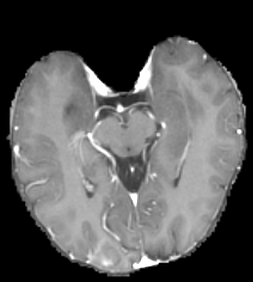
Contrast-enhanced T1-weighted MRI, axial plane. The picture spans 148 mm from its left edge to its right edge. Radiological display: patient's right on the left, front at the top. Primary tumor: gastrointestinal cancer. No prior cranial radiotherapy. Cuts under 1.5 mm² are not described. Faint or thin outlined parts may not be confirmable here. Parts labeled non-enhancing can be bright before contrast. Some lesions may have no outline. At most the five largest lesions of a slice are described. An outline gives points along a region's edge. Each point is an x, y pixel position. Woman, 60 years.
A lesion, 18 × 15 mm in two parts, lies in the right parieto-occipital region. It has a part labeled non-enhancing. Position: parts at outline (88, 249) (92, 249) (92, 253) (94, 255) (98, 256) (101, 252) (106, 257) (113, 257) (112, 261) (114, 266) (101, 267) (99, 262) (96, 263) (94, 261) (89, 261) and outline (100, 240) (104, 240) (104, 242) (100, 245) (99, 251) (97, 252) (93, 251) (96, 243).